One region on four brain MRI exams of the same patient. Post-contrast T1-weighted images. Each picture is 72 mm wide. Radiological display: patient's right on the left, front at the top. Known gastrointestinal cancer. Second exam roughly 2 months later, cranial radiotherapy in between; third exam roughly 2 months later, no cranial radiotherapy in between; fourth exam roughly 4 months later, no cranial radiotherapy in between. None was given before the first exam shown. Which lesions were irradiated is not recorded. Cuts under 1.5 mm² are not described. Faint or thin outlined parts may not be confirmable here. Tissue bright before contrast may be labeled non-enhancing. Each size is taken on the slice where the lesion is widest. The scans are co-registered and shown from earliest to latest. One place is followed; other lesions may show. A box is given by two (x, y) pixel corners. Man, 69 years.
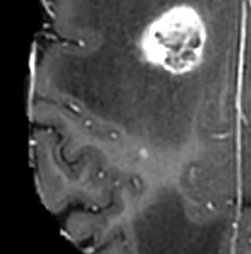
First exam: 4 mm, 0.02 mL, box (138, 148)-(148, 160).
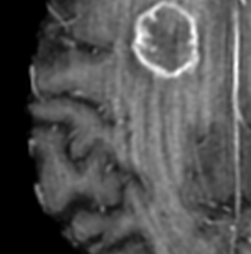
Second exam: no lesion outlined at this place.
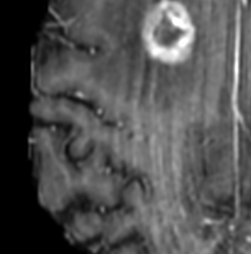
Third exam: no lesion outlined at this place.
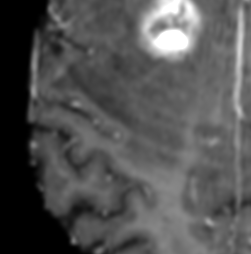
Fourth exam: no lesion outlined at this place.
{"lesion": "metastasis in the right frontoparietal region", "second exam": "is no longer outlined (previously 4 mm)", "third exam": "still has no outline", "fourth exam": "still has no outline"}